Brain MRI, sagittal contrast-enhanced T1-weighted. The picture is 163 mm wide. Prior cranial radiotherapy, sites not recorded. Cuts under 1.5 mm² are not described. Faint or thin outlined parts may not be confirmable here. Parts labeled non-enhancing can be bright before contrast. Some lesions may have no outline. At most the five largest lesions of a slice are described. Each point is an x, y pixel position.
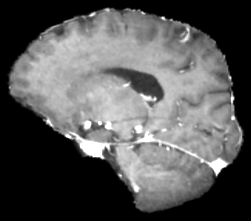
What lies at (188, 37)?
Enhancement along the surgical cavity over the right frontoparietal region measures 12 mm from end to end in two parts.